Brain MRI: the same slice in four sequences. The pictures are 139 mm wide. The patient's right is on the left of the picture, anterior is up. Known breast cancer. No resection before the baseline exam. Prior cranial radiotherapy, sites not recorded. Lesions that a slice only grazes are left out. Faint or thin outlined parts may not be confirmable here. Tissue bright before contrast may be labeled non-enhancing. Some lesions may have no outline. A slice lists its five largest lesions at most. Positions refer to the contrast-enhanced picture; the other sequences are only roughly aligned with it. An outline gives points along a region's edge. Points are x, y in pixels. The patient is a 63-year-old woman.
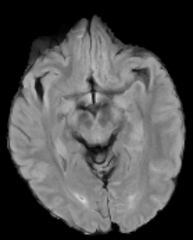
FLAIR image.
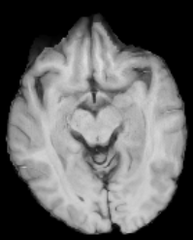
Unenhanced T1-weighted image.
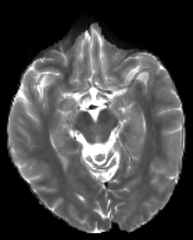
T2-weighted image.
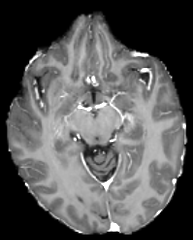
Post-contrast T1-weighted image.
Two lesions are outlined on this slice. There is a plaque-like enhancing deposit over the right cerebral hemisphere, measuring 47 mm from end to end in two parts. It barely stands out from the surrounding brain here. Position: parts at outline 29,191 32,191 33,195 34,196 38,196 39,197 39,199 40,200 42,200 42,202 44,203 44,206 48,208 47,211 45,211 43,208 39,206 38,204 38,201 36,200 36,199 34,197 33,197 32,195 30,193 29,193 and outline 48,211 51,211 53,213 55,213 56,215 60,217 60,218 63,222 67,223 68,225 70,225 73,227 75,227 76,229 80,230 80,233 75,232 75,231 73,229 71,229 70,227 68,227 66,225 64,225 64,224 62,223 60,220 55,219 54,217 52,217. Over the left cerebral hemisphere there is a thin, surface-based enhancing metastasis, 68 mm from end to end in four parts. Location in the picture: largest parts at (156, 214) and outline 175,189 174,194 172,195 172,198 171,199 170,203 169,203 168,204 168,206 162,210 162,208 164,207 167,201 170,199 170,197 172,193 172,190 and outline 184,148 184,159 181,161 181,150.